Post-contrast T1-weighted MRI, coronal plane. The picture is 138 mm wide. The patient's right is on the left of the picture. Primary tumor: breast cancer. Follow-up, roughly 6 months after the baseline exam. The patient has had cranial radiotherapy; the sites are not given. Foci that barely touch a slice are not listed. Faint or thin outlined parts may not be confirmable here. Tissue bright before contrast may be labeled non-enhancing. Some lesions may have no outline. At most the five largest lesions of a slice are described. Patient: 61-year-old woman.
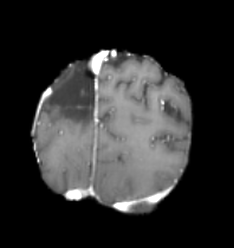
There is a surgical cavity in the right parieto-occipital region, 36 × 30 mm on this slice.